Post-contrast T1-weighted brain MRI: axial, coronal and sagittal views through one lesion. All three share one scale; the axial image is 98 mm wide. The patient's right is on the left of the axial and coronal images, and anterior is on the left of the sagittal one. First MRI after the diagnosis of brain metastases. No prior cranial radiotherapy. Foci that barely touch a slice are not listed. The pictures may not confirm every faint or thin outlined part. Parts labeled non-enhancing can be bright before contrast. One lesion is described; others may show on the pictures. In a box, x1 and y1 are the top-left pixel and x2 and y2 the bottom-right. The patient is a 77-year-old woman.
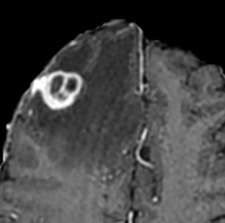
Axial: 20 × 17 mm, box x1=37 y1=71 x2=84 y2=110.
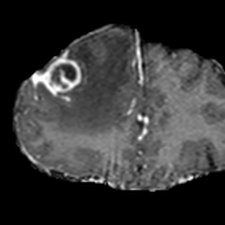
Coronal: 20 × 19 mm, box x1=37 y1=56 x2=82 y2=100.
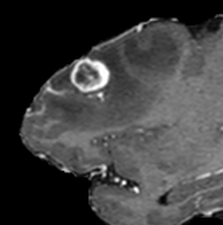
Sagittal: 20 × 18 mm, box x1=71 y1=59 x2=111 y2=99.
The images show an enhancing mass in the right frontal lobe. Overall size: 20 × 17 mm axially, 19 mm craniocaudally; volume 2.8 mL. About 22% of the lesion does not enhance.